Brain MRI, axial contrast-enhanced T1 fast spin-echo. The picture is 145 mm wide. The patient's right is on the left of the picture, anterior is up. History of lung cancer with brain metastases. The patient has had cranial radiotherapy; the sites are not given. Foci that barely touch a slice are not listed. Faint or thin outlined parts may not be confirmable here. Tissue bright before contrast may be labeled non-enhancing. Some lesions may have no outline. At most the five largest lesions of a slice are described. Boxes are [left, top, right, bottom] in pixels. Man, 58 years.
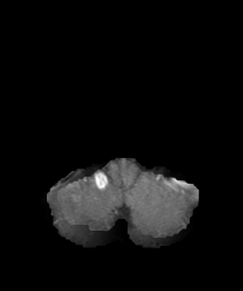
An enhancing lesion, 12 × 9 mm, lies in the right cerebellar hemisphere. Location in the picture: box [95, 172, 109, 190].